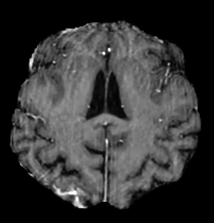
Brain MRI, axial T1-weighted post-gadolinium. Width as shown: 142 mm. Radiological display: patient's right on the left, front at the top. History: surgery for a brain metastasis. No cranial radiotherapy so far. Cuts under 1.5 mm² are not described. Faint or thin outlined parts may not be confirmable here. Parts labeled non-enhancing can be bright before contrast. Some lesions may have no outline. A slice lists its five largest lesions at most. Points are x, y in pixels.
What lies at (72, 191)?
Over the right frontoparietal region there is enhancing tissue at the cavity margin, 31 mm from end to end in three parts.